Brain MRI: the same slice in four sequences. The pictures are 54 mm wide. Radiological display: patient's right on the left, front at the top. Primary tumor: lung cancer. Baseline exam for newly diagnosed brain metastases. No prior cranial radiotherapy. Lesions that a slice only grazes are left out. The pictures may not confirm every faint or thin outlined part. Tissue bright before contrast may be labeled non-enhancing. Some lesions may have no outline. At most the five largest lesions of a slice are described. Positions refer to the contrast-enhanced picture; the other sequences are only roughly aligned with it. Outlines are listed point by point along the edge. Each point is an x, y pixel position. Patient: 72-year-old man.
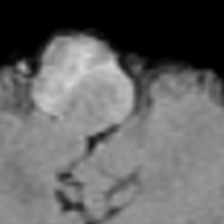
T2 FLAIR image.
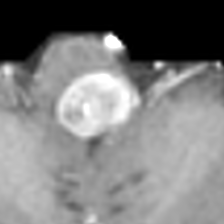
Contrast-enhanced T1-weighted image.
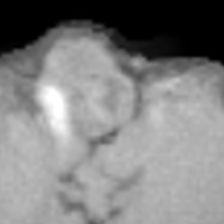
Pre-contrast T1-weighted image.
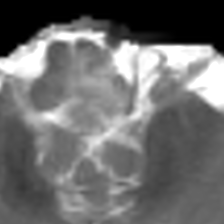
T2-weighted image.
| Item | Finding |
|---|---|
| Lesion 1 | enhancing metastasis in the posterior fossa, near the midline, 21 × 16 mm, edema 24 × 16 mm beside it; outline 96,69 121,75 139,91 139,104 111,133 84,141 60,126 54,106 75,78 |